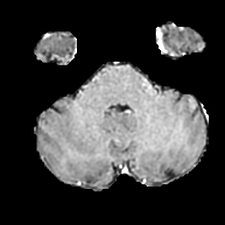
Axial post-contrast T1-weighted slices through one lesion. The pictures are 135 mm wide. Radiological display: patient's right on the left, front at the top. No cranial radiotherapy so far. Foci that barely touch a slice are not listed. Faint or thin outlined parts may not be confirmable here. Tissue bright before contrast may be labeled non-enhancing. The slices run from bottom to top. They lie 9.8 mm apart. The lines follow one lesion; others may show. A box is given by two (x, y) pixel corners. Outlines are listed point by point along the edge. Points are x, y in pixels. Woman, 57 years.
Slice 1: the lesion has no outline here.
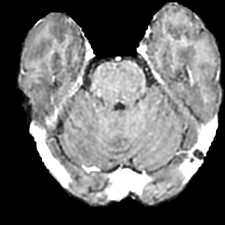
Slice 2: 10 × 3 mm, outline (61, 183) (64, 183) (69, 188) (71, 188) (73, 191) (73, 194) (63, 188) (61, 186).
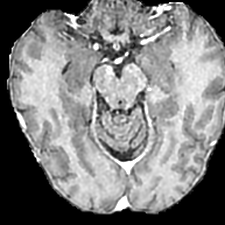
Slice 3: 55 mm from end to end in five parts, faint, largest parts at outline (26, 133) (31, 137) (35, 147) (31, 145) (31, 143) (26, 137) and (47, 171) and outline (53, 183) (57, 184) (57, 186) (62, 191) (71, 197) (78, 205) (75, 205) (65, 197) (63, 197) (63, 195) (53, 187) (52, 184).
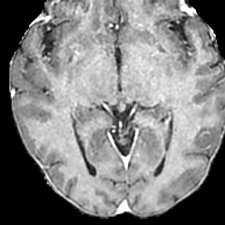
Slice 4: 75 mm long and up to 3 mm thick, (39, 163).
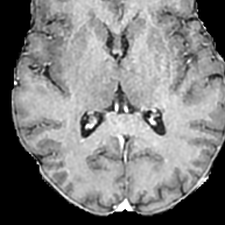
Slice 5: 95 mm from end to end in five parts, largest parts at outline (14, 98) (14, 100) (15, 101) (14, 104) (14, 113) (18, 118) (18, 122) (16, 125) (14, 124) (14, 117) (13, 116) (13, 108) (11, 105) (11, 102) and outline (20, 139) (22, 139) (22, 141) (25, 144) (28, 145) (29, 150) (31, 154) (29, 154) (26, 149) (22, 146) (22, 143) and outline (40, 167) (44, 169) (46, 174) (49, 176) (49, 178) (65, 194) (71, 198) (77, 200) (78, 203) (83, 207) (92, 211) (99, 211) (101, 213) (102, 212) (110, 212) (111, 213) (110, 215) (94, 215) (87, 211) (84, 211) (83, 209) (81, 209) (78, 206) (70, 203) (43, 177) (39, 171).
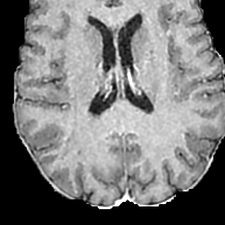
Slice 6: 100 mm from end to end in five parts, largest parts at box (14, 84)-(16, 100) and outline (14, 103) (15, 107) (16, 108) (16, 116) (19, 122) (18, 125) (20, 130) (20, 135) (17, 134) (17, 132) (16, 131) (16, 125) (15, 124) (15, 119) (14, 118) and (56, 188).
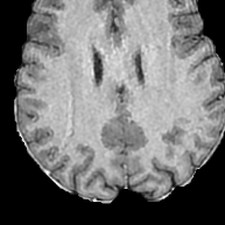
Slice 7: 85 mm from end to end in six parts, largest parts at box (14, 99)-(16, 121) and (17, 128) and (48, 172).
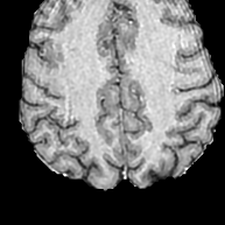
Slice 8: 21 mm from end to end in two parts, parts at (41, 159) and box (63, 174)-(66, 176).
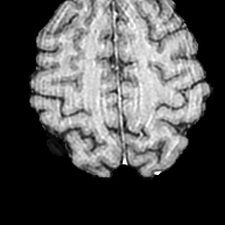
Slice 9: the lesion has no outline here.
There is a thin, surface-based enhancing metastasis over the right cerebral hemisphere. It extends over 100 mm in the axial plane and 66 mm in height; volume 5.7 mL.